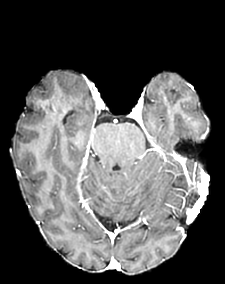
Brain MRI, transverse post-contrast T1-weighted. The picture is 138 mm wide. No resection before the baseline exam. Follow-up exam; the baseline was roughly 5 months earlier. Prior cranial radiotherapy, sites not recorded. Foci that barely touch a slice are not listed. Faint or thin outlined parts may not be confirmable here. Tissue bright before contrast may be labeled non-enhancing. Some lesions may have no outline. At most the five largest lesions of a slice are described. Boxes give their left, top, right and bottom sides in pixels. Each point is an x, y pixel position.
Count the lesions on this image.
Two: 5 × 4 mm in the right temporal lobe and 3 mm in the right medial cerebellum.
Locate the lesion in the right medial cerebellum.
Box left=102, top=186, right=106, bottom=190.
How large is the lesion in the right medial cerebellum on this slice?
About 3 mm.